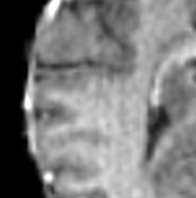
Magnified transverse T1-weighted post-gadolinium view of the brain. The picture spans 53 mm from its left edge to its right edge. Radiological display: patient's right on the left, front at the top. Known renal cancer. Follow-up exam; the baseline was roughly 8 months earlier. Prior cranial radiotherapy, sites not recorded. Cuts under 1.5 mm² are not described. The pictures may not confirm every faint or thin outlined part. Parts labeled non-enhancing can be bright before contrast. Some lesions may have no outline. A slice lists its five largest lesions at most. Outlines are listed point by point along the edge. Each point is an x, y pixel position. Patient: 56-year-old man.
- There is a plaque-like enhancing deposit over the right temporal region, measuring 22 mm long and up to 3 mm thick. In the picture: outline (29, 72) (36, 76) (36, 107) (33, 112) (36, 126) (35, 152) (28, 149) (28, 122) (25, 118) (25, 84).